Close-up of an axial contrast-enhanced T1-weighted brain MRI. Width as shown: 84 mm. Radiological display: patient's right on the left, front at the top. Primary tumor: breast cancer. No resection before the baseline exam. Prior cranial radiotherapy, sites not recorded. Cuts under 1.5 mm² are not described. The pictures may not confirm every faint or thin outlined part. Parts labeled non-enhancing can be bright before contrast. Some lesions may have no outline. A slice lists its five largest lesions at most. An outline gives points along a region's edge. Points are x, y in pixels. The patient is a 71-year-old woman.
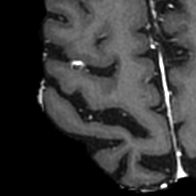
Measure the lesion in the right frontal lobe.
About 6 × 5 mm.
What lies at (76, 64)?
A metastasis in the right frontal lobe measures 6 × 5 mm.
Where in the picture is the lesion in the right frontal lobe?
Outline 73,60 83,61 84,68 80,70 72,68 71,62.